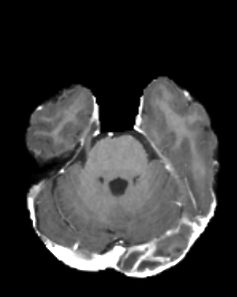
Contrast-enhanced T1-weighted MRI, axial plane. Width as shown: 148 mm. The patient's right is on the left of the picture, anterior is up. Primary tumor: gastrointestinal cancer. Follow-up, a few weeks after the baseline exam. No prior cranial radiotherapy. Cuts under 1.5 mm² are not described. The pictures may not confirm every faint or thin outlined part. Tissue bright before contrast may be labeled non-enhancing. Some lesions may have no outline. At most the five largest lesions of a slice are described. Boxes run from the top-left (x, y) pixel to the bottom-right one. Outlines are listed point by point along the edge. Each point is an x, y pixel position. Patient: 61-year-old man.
A resection cavity of 28 × 17 mm lies near the tentorium on the left. Position: box (121, 247) to (166, 273). There is enhancing tissue at the cavity margin near the tentorium on the left, measuring 18 mm long and up to 5 mm thick. Location in the picture: outline 142,244 154,244 157,250 154,253 153,257 142,257 149,249 147,247 144,249 142,247 133,247 132,249 129,249 132,246 141,246. Near the tentorium on the left there is enhancing tissue at the cavity margin, 2 mm. Location in the picture: box (166, 258) to (169, 261).